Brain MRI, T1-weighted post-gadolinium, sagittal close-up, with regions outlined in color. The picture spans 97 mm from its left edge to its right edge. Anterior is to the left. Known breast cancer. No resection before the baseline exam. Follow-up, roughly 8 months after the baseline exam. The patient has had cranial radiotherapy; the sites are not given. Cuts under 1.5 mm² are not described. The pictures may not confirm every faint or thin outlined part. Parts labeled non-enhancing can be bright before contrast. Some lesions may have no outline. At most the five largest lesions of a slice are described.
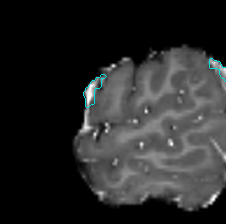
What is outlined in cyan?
A sheet-like enhancing lesion, 16 × 6 mm, lies over the left cerebral hemisphere. There is a thin, surface-based enhancing metastasis over the left cerebral hemisphere, measuring 12 mm long and up to 3 mm thick in the part shown.